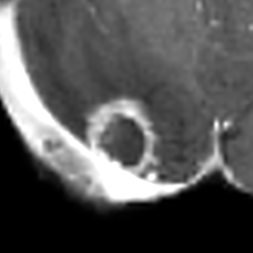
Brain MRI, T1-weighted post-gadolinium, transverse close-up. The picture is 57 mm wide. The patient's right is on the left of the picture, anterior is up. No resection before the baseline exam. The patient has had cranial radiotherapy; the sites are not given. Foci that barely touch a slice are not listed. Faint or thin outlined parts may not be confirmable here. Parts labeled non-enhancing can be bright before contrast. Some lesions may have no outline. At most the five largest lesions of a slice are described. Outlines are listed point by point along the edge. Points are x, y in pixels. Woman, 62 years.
In the right cerebellar hemisphere there is a metastasis, 20 × 17 mm. It enhances as a rim around a non-enhancing center. Position: outline 119,93 144,102 157,132 157,164 133,179 84,151 84,115.